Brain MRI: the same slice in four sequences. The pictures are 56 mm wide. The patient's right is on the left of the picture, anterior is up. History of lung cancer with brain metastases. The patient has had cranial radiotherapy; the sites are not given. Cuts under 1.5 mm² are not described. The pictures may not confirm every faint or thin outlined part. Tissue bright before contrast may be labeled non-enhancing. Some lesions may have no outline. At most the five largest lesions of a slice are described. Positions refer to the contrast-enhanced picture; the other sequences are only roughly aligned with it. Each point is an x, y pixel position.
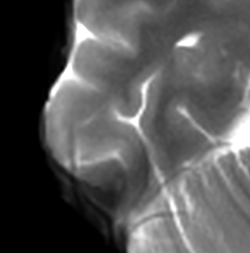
T2-weighted image.
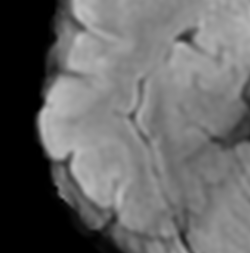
T2 FLAIR image.
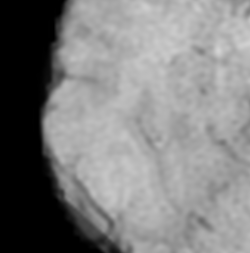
Pre-contrast T1-weighted image.
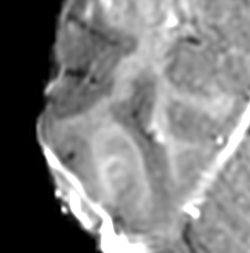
T1-weighted post-gadolinium image.
Findings: An enhancing metastasis in the right temporal lobe measures 6 × 4 mm. There is no edema around it at this level. Location in the picture: (154, 127).
Impression: Metastasis in the right temporal lobe.